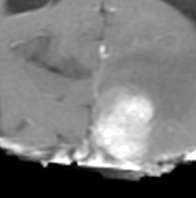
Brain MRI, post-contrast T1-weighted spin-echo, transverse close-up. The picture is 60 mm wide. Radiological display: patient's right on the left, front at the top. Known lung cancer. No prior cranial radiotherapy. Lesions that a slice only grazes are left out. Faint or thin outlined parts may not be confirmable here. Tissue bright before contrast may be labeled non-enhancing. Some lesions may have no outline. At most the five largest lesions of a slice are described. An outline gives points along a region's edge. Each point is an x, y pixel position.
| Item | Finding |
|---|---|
| Lesion 1 | enhancing mass in the left parieto-occipital region, 23 × 17 mm; outline (118, 91) (140, 91) (156, 106) (144, 155) (130, 161) (112, 160) (94, 142) (98, 115) |